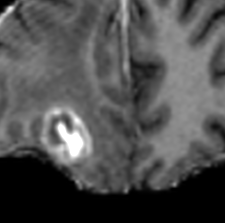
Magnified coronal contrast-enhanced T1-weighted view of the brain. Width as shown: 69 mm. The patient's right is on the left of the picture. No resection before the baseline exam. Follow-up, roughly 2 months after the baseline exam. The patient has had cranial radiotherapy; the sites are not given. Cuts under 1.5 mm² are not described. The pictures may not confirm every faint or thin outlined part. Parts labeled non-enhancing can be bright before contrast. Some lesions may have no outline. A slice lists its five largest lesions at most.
- In the right frontal lobe there is an enhancing metastasis, 20 × 16 mm. It has a non-enhancing center.